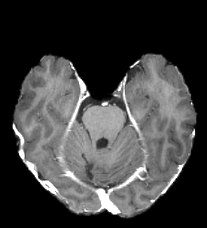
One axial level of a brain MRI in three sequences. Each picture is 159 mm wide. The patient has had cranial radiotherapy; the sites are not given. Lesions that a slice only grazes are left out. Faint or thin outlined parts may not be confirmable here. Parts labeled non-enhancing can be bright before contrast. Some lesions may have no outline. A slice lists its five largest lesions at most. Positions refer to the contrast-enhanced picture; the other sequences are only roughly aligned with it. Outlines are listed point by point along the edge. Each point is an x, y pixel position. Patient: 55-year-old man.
Contrast-enhanced T1-weighted image.
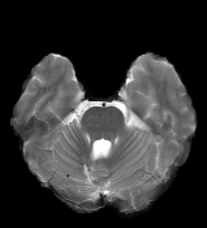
T2-weighted image.
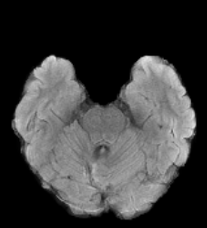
FLAIR image.
Postoperative cavity in the right cerebellar hemisphere, 25 × 9 mm. Position: outline (82, 153) (83, 154) (85, 155) (85, 157) (89, 163) (90, 164) (94, 164) (94, 168) (91, 171) (91, 173) (92, 175) (94, 176) (94, 183) (92, 183) (92, 181) (91, 180) (89, 180) (89, 179) (86, 177) (86, 170) (85, 169) (86, 163) (82, 158).